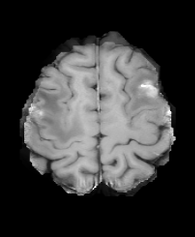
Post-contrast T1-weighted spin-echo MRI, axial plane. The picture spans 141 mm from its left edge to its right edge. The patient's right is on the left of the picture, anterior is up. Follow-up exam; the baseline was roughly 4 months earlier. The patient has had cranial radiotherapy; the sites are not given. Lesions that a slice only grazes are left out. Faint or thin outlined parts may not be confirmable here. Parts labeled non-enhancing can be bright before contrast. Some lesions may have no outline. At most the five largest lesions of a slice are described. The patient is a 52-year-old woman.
Two metastases lie at this level. An enhancing mass, 19 × 14 mm, lies in the right frontoparietal region. An enhancing metastasis, 19 × 14 mm, lies in the left frontal lobe.